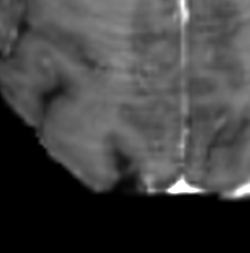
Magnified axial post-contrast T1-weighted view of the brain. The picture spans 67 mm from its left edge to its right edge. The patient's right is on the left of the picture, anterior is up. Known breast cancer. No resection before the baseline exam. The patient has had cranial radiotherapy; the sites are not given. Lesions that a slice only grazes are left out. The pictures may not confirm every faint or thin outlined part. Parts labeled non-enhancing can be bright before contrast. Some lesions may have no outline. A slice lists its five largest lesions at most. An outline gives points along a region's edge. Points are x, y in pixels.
{"lesion 1": "enhancing lesion in the right parieto-occipital region, 5 × 3 mm; outline (148, 172) (157, 177) (154, 193) (148, 191) (144, 183)", "lesion 2": "plaque-like enhancing deposit over the left parieto-occipital region, 7 × 4 mm in the part shown; outline (247, 179) (249, 179) (249, 192) (243, 197) (228, 196) (229, 189) (236, 182)"}